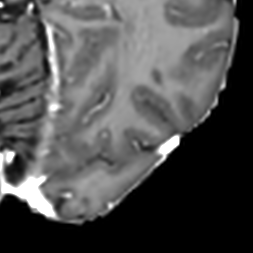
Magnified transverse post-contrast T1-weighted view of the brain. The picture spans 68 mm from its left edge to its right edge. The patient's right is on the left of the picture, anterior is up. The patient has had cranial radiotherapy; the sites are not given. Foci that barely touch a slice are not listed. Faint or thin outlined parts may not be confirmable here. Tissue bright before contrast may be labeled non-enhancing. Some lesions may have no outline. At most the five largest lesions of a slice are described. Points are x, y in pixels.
{"cavity": "in the left temporal lobe, 6 × 3 mm; (155, 73)"}